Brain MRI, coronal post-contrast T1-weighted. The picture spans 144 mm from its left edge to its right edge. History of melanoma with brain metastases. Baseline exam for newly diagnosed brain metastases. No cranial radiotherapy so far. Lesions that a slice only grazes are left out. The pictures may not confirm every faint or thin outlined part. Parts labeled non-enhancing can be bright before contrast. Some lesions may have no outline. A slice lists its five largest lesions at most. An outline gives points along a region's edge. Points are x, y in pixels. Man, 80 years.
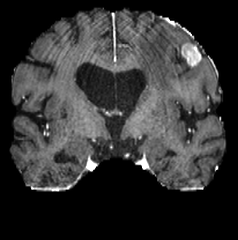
There is a sheet-like enhancing lesion over the left frontal region, measuring 39 mm from end to end in five parts. In the picture: largest parts at outline (186, 43) (194, 44) (202, 54) (202, 61) (194, 67) (189, 66) (180, 54) (182, 45) and (185, 29) and outline (213, 63) (215, 64) (215, 66) (217, 69) (217, 74) (215, 73) (215, 68) (213, 66).